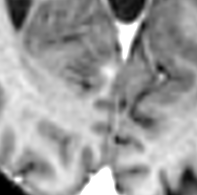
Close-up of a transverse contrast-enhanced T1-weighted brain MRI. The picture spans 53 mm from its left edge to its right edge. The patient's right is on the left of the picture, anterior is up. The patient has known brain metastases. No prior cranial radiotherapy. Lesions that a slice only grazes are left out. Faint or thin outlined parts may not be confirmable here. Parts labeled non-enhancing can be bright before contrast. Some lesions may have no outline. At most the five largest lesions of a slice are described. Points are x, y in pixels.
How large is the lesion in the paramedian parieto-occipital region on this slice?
About 6 × 5 mm.
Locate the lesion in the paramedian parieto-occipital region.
(109, 70).
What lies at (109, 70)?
An enhancing metastasis in the paramedian parieto-occipital region measures 6 × 5 mm.